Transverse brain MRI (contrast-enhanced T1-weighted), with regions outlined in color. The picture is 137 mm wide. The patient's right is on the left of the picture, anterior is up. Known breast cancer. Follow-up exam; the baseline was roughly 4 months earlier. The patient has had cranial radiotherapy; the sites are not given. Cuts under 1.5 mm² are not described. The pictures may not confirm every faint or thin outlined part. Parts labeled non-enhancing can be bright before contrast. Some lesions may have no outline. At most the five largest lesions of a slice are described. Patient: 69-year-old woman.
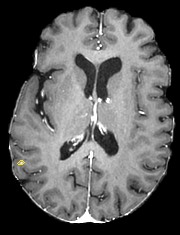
Yellow: tumor.
An enhancing metastasis in the right temporoparietal region measures 5 mm.